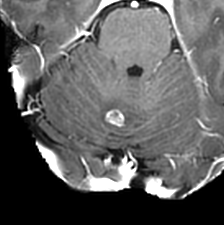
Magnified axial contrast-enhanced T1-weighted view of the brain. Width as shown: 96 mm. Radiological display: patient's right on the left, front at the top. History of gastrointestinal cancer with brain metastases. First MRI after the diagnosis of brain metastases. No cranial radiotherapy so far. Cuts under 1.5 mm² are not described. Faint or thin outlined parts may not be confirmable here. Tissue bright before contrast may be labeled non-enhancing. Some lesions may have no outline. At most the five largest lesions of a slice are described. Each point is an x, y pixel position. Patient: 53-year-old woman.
- In the right medial cerebellum there is a metastasis, 10 × 8 mm. Location in the picture: (115, 117).